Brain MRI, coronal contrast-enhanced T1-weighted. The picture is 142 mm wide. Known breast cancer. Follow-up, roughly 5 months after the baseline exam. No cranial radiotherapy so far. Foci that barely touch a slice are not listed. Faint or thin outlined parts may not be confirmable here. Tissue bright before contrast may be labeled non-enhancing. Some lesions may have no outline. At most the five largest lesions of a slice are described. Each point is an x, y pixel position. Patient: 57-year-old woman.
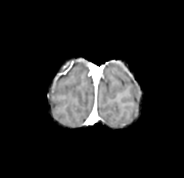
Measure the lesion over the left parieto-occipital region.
About 35 mm long and up to 3 mm thick.
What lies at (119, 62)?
Over the left parieto-occipital region there is a plaque-like enhancing deposit, 35 mm long and up to 3 mm thick.
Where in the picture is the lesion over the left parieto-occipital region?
(119, 62).